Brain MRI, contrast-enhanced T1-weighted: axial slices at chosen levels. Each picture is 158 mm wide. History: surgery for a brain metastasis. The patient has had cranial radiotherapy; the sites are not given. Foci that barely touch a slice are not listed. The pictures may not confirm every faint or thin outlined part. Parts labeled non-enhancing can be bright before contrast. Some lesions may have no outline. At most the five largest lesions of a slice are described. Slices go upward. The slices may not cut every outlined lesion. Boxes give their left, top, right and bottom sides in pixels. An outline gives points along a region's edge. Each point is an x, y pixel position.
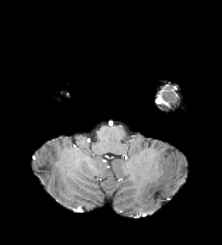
Slice 1: No metastasis recorded here.
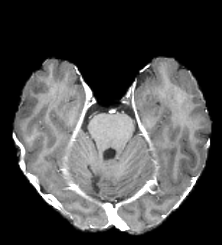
Slice 2: Surgical cavity in the right cerebellar hemisphere, 24 × 8 mm; outline (88, 165) (93, 172) (97, 176) (100, 176) (100, 181) (98, 183) (98, 187) (100, 189) (100, 197) (92, 190) (91, 174) (88, 170).
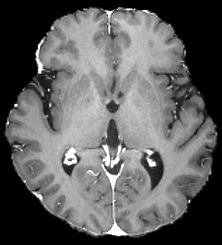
Slice 3: No metastasis is outlined at this level.
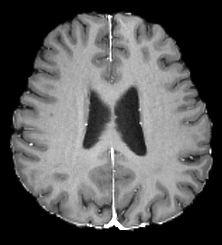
Slice 4: No metastasis is outlined at this level.
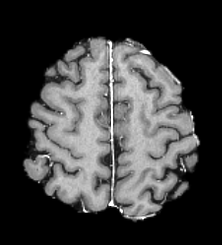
Slice 5: No metastasis is outlined at this level.
{"metastases": "none outlined", "cavity": "in the right cerebellar hemisphere, 25 × 9 mm, with no outlined tumor touching it"}